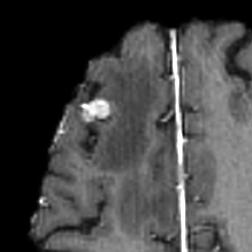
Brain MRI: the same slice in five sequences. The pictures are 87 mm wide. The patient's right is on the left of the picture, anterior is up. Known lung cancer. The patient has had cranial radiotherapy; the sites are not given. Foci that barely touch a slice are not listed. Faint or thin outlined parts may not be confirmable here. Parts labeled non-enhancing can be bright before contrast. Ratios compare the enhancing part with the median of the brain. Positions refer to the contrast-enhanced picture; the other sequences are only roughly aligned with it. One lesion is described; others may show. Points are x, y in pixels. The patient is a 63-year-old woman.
Contrast-enhanced T1-weighted image.
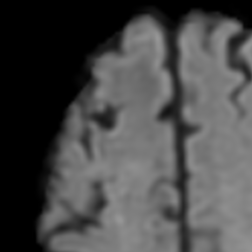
Diffusion-weighted image.
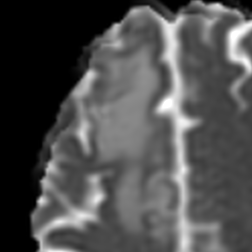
ADC map.
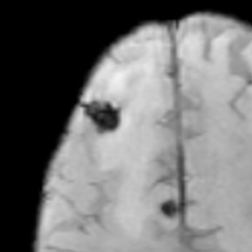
Susceptibility-weighted image.
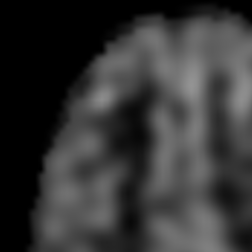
Arterial spin labeling perfusion image.
A metastasis in the right frontal lobe measures 11 × 9 mm. Position: (96, 109). The ADC of the enhancing part is about 1.6 times that of brain. The ASL signal of the enhancing part is about 0.9 times that of brain.